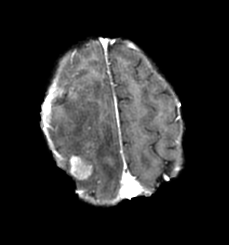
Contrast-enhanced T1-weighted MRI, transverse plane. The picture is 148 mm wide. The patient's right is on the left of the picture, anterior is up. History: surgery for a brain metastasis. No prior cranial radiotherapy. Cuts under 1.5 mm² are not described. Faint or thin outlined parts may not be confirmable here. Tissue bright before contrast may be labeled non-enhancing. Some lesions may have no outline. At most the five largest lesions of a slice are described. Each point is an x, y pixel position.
A resection cavity of 15 × 7 mm lies in the right frontal lobe. Position: (59, 100). Enhancement along the surgical cavity, 4 mm, lies in the right frontal lobe. It barely stands out from the surrounding brain here. Location in the picture: (59, 110). An enhancing lesion in the right frontoparietal region measures 20 × 17 mm. Location in the picture: (79, 168). Enhancing tissue at the cavity margin in the right frontal lobe measures 9 × 6 mm. It is faint on this slice. Position: (73, 94).